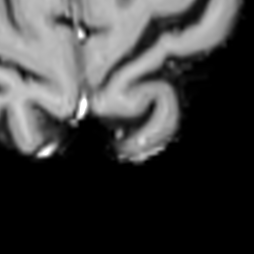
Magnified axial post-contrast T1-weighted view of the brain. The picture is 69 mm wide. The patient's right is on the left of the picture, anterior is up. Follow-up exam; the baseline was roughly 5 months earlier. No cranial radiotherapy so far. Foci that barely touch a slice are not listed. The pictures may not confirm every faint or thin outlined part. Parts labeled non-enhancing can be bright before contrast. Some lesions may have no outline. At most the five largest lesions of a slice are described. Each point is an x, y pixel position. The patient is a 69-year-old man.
There is an enhancing lesion in the left parietal lobe, measuring 2 mm. Position: (141, 141).